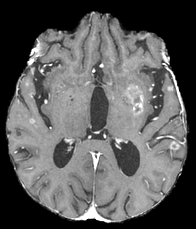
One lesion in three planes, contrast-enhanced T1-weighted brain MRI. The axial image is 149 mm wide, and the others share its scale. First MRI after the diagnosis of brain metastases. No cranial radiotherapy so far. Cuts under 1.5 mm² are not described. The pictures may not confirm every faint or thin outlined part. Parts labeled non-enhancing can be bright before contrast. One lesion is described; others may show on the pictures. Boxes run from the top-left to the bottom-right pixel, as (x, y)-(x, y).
Axial: 5 mm, faint, box (30, 118)-(36, 124).
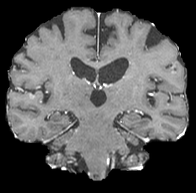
Coronal: 6 × 4 mm, box (30, 92)-(35, 99).
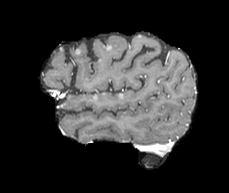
Sagittal: 6 × 5 mm, box (118, 92)-(124, 99).
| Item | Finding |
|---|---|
| Lesion | enhancing lesion in the right temporal lobe |
| Size | 5 mm axial, 6 mm high, 0.05 mL |